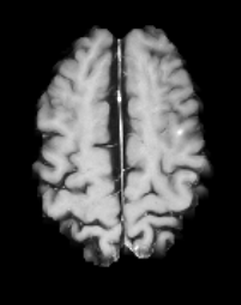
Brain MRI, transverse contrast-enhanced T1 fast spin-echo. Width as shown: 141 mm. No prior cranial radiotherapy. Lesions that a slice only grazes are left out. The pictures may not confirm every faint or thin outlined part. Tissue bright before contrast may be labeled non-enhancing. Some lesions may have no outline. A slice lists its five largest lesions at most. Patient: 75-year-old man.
In the left frontal lobe there is a metastasis, 6 × 5 mm.